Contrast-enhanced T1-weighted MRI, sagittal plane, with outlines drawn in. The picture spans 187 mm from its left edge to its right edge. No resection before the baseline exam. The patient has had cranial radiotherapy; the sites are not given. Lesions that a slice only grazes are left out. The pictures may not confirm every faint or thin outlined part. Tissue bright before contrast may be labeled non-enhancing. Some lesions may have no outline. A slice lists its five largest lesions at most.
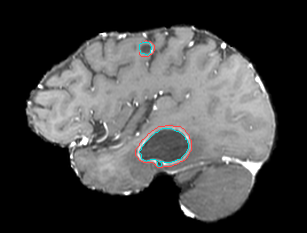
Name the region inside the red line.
A ring-enhancing lesion in the left temporo-insular region measures 35 × 25 mm. It enhances as a rim around a non-enhancing center. In the left frontal lobe there is a lesion, 10 × 9 mm.
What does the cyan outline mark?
The non-enhancing core, 30 × 22 mm.